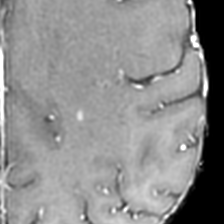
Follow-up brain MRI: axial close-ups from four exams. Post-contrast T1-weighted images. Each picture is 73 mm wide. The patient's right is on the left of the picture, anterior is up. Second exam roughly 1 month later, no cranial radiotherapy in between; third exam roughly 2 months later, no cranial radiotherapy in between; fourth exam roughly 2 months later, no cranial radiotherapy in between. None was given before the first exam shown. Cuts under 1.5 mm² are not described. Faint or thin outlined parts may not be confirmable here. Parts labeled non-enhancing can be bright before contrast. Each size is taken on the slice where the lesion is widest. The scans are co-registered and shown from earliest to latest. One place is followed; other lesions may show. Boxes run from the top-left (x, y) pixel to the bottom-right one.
First exam: 5 × 3 mm, 0.03 mL, box (75, 109) to (86, 122).
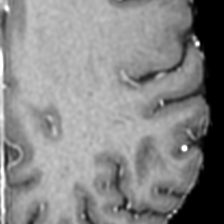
Second exam: no lesion outlined at this place.
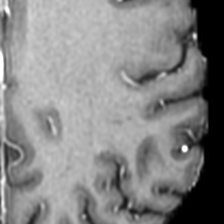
Third exam: no lesion outlined at this place.
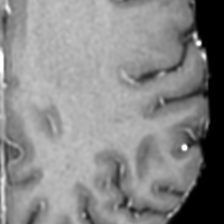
Fourth exam: no lesion outlined at this place.
- The images follow a lesion in the left frontoparietal region.
- On the second exam, it has no outline now; it measured 5 mm.
- On the third exam, it still has no outline.
- On the fourth exam, it still has no outline.